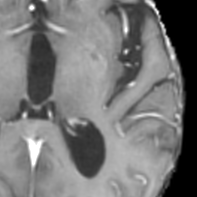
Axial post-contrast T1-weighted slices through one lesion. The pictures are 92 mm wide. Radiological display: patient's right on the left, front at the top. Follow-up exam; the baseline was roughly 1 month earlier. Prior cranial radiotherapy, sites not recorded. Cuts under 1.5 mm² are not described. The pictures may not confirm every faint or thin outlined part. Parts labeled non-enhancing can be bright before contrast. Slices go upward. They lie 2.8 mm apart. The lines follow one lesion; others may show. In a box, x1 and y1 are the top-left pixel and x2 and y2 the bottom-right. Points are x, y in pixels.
Slice 1: the lesion has no outline here.
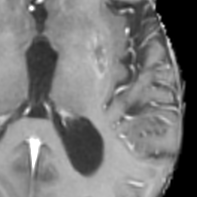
Slice 2: 20 × 8 mm in two parts, with a part labeled non-enhancing, parts at box x1=94 y1=38 x2=107 y2=79 and box x1=99 y1=64 x2=105 y2=72.
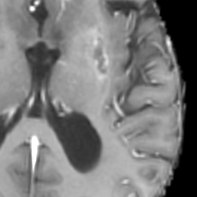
Slice 3: 25 × 9 mm, with a part labeled non-enhancing, box x1=91 y1=30 x2=109 y2=82.
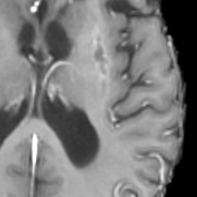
Slice 4: 22 × 9 mm, with a part labeled non-enhancing, box x1=94 y1=33 x2=108 y2=79.
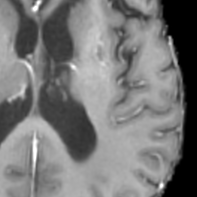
Slice 5: 20 × 8 mm in two parts, with a part labeled non-enhancing, parts at box x1=94 y1=36 x2=108 y2=66 and (103, 76).
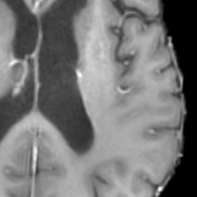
Slice 6: 7 × 3 mm, with a part labeled non-enhancing, box x1=99 y1=45 x2=105 y2=59.
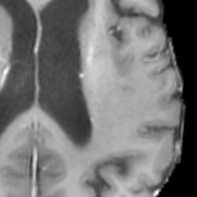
Slice 7: the lesion has no outline here.
Findings: The images show a lesion in the left deep gray matter. Overall size: 25 × 9 mm axially, 15 mm craniocaudally; volume 1.0 mL. The part labeled non-enhancing makes up 77% of its volume.